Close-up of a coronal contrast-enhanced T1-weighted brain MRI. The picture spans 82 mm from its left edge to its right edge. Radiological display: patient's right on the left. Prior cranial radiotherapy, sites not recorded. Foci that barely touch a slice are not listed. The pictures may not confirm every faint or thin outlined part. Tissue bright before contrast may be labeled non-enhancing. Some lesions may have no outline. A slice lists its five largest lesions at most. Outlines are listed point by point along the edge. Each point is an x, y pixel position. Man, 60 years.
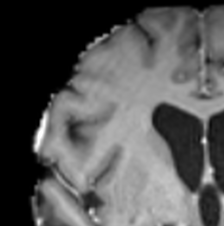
Over the right frontoparietal region there is a thin, surface-based enhancing metastasis, 17 mm long and up to 4 mm thick. In the picture: outline (44, 111) (47, 114) (46, 139) (38, 148) (38, 155) (34, 156) (34, 134) (38, 130). Over the right frontal region there is a thin, surface-based enhancing metastasis, 15 mm long and up to 2 mm thick. It is faint on this slice. Position: outline (114, 27) (116, 27) (116, 34) (115, 35) (113, 36) (106, 36) (105, 40) (103, 42) (98, 42) (93, 44) (91, 46) (91, 53) (85, 53) (87, 50) (87, 47) (90, 42) (94, 41) (103, 34) (108, 33) (110, 29).